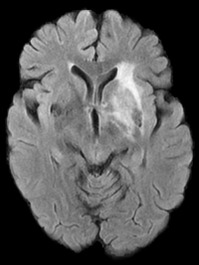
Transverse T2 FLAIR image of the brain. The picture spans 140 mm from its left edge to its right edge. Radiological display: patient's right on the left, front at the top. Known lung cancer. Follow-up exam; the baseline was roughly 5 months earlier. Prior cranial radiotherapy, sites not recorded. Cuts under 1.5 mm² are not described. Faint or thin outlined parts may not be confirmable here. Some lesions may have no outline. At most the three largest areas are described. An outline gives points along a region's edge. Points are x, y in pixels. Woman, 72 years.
Edema of 55 × 30 mm is seen at this level, with no outlined lesion in it. Extent of the bright signal: outline 122,62 135,64 134,80 142,88 142,111 136,109 134,111 133,140 125,136 124,125 118,121 115,123 109,120 104,121 102,113 111,109 109,99 118,84 115,79 118,71 116,65.